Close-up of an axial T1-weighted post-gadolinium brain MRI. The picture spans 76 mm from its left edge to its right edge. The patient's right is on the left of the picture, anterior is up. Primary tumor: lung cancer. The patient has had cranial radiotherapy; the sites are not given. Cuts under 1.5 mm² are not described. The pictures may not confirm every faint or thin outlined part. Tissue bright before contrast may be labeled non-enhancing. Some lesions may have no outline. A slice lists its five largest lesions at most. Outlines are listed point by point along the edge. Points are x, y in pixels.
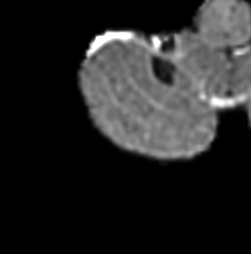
{"cavity": "in the right cerebellar hemisphere, 10 × 7 mm; outline 154,55 177,66 172,87 154,77 150,64"}